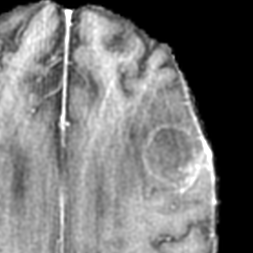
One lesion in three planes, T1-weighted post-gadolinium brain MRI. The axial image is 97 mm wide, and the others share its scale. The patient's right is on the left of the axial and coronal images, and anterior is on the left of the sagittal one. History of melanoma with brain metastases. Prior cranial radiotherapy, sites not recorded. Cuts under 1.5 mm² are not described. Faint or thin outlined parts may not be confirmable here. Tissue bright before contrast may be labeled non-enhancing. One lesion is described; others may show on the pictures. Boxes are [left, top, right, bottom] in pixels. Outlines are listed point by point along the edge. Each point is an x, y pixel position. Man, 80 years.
Axial: 54 mm long and up to 21 mm thick, outline 179,70 190,92 189,103 193,106 193,112 199,121 203,136 212,151 217,202 213,208 206,170 185,195 177,195 170,188 161,186 148,177 140,158 144,142 152,129 160,124 177,124 190,129 195,146 204,159 206,158 204,147 198,138 189,106 185,101 186,91 180,82.
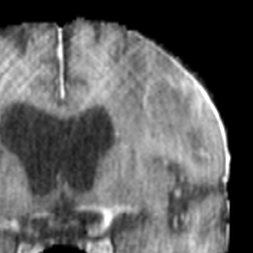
Coronal: 62 mm from end to end in two parts, parts at outline 159,49 163,49 166,55 172,56 176,61 180,62 181,66 193,78 199,80 218,110 219,119 223,124 228,139 228,151 230,154 229,175 226,174 224,144 220,137 219,122 205,103 189,124 180,124 177,128 161,129 158,133 154,133 149,127 142,103 146,82 155,78 158,74 170,74 173,78 184,78 186,76 and outline 144,38 147,38 147,39 150,42 152,43 155,43 157,46 156,47 150,47 148,43 144,41.
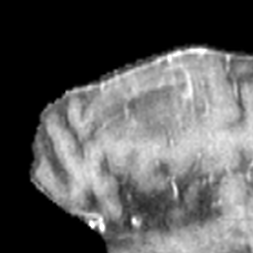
Sagittal: 60 mm from end to end in three parts, faint, parts at outline 157,56 165,56 166,59 155,64 153,67 148,67 137,73 132,73 127,78 116,80 109,86 101,87 96,86 92,91 87,87 86,87 83,91 73,93 70,92 74,87 80,87 85,85 86,86 89,82 97,82 100,80 105,80 109,78 112,74 122,72 124,69 128,67 137,67 140,63 145,61 152,61 and box [124, 69, 195, 133] and box [169, 47, 222, 60].
The images show a plaque-like enhancing deposit over the left frontal region. It extends over 54 mm in the axial plane and 57 mm in height; volume 11 mL. About 34% of the lesion does not enhance.